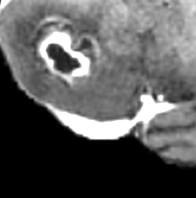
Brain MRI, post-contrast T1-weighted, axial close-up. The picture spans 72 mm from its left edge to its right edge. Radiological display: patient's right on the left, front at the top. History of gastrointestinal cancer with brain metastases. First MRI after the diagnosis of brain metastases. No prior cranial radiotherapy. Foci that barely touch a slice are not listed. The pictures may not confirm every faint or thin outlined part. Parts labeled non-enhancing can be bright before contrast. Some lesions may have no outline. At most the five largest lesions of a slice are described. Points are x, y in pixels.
{"cavity": "in the right cerebellar hemisphere, 21 × 21 mm; (67, 61)", "lesion 1": "enhancing tissue at the cavity margin in the right cerebellar hemisphere, 26 × 11 mm in two parts; parts at (63, 21) and (94, 51)", "lesion 2": "enhancing tissue at the cavity margin in the right cerebellar hemisphere, 3 mm; (87, 73)"}